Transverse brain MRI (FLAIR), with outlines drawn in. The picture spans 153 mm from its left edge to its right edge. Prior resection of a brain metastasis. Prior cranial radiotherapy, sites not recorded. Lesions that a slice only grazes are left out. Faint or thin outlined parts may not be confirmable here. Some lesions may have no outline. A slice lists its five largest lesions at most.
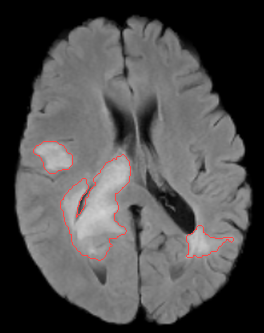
Red: edema.